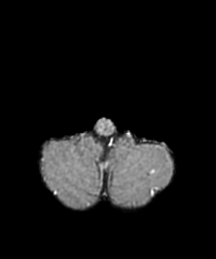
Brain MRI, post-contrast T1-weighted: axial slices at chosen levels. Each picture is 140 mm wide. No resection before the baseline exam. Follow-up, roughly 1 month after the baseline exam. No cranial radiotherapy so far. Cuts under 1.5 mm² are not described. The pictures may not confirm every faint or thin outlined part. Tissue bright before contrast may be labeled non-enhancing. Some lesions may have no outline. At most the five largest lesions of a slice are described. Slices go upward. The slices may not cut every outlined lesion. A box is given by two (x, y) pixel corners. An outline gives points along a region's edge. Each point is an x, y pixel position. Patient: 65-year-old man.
Slice 1: Enhancing metastasis in the left cerebellar hemisphere, 5 × 4 mm, (152, 171).
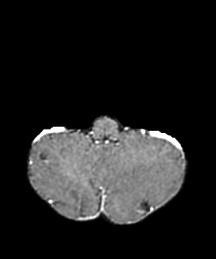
Slice 2: No metastasis is outlined at this level.
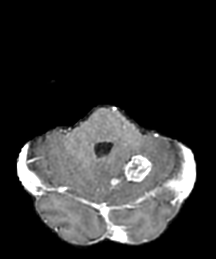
Slice 3: Enhancing lesion in the left medial cerebellum, 6 × 6 mm, (113, 182); enhancing mass in the left posterior fossa, 21 × 17 mm, (137, 169).
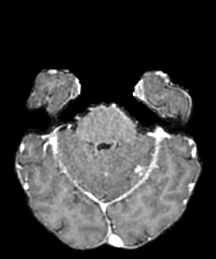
Slice 4: Metastasis in the cerebellum near the midline, 4 mm, (106, 173); metastasis in the left posterior fossa, 8 × 6 mm, (139, 168).
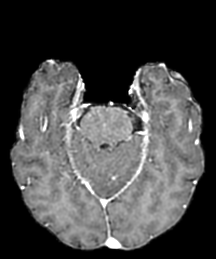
Slice 5: Enhancing lesion in the cerebellum near the midline, 4 mm, (113, 178).
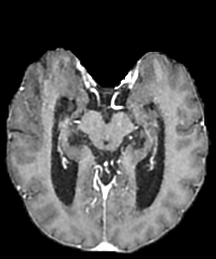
Slice 6: No metastasis recorded here.
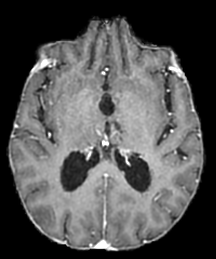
Slice 7: No metastasis recorded here.
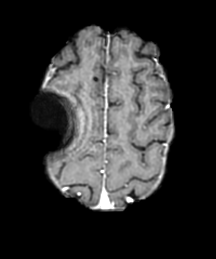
Slice 8: No metastasis is outlined at this level.
- Five metastases are outlined on this exam, with a total volume of 3.0 mL.
- The largest by volume lies in the left posterior fossa and measures 21 × 17 mm.